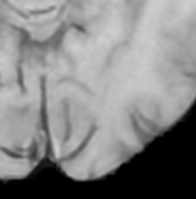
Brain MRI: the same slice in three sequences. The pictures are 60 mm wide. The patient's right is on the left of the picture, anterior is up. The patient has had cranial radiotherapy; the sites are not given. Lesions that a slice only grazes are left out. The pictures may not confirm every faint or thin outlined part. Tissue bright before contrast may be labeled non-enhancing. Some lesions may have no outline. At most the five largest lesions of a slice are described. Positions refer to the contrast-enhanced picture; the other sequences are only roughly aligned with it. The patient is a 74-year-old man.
Pre-contrast T1-weighted image.
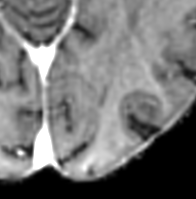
Post-contrast T1-weighted image.
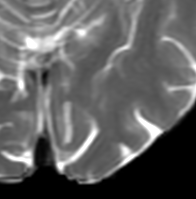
T2-weighted image.
In the left occipital region there is an enhancing lesion, 5 × 2 mm in two parts.